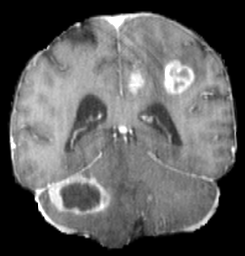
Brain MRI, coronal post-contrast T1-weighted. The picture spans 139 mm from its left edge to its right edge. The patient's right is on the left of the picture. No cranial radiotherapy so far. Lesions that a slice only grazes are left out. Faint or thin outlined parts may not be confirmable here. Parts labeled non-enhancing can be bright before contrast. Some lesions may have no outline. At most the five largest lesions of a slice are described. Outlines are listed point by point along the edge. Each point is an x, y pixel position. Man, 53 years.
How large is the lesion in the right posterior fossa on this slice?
About 37 × 25 mm.
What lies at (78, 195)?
A centrally non-enhancing metastasis in the right posterior fossa measures 37 × 25 mm. A rim of enhancement surrounds a non-enhancing core.
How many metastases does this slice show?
Three: 37 × 25 mm in the right posterior fossa, 14 × 10 mm in the left frontoparietal region and 21 × 19 mm in the left frontoparietal region.